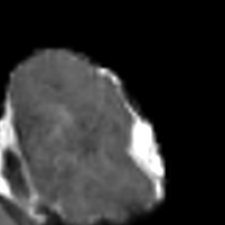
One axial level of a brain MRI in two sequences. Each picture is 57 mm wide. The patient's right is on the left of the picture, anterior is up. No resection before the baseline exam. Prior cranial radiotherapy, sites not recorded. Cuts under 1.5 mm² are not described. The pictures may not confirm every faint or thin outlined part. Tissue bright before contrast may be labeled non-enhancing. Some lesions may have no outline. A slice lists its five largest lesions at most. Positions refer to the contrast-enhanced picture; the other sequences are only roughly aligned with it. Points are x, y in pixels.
Post-contrast T1-weighted image.
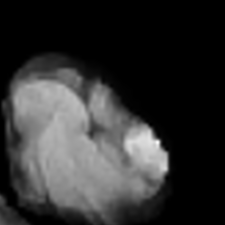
FLAIR image.
- There is a plaque-like enhancing deposit over the left temporal region, measuring 26 mm long and up to 6 mm thick. Position: (141, 144).